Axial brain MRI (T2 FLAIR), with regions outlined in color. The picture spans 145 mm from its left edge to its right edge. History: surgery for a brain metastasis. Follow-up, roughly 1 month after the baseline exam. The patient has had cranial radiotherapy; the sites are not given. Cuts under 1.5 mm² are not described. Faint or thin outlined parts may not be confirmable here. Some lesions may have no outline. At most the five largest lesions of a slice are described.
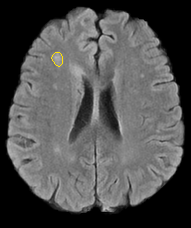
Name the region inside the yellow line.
Edema, covering 0.6 cm² of this slice.